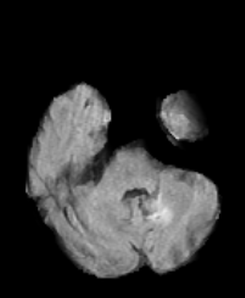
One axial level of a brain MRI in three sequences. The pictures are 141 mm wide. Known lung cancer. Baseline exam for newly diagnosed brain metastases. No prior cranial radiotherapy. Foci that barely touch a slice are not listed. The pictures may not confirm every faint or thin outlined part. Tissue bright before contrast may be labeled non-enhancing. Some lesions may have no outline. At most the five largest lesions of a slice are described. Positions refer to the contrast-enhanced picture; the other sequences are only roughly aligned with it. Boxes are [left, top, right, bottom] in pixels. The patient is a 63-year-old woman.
FLAIR image.
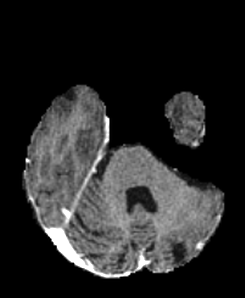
Contrast-enhanced T1-weighted image.
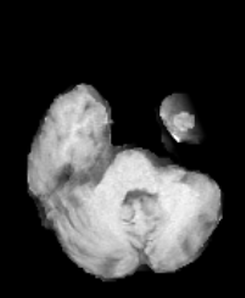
Pre-contrast T1-weighted image.
Findings: In the left cerebellar hemisphere there is an enhancing lesion, 5 × 4 mm. There is no edema around it at this level. Location in the picture: box [196, 241, 203, 249].
Impression: Enhancing metastasis in the left cerebellar hemisphere.